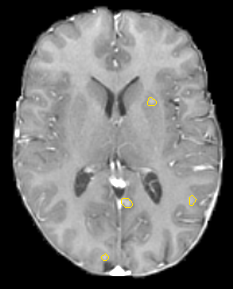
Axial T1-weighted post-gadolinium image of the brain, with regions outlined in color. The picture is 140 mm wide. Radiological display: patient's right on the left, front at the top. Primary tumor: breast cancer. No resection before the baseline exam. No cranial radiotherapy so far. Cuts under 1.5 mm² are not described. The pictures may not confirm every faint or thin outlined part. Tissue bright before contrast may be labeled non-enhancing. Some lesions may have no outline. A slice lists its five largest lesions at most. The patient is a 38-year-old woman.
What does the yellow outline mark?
In the right occipital lobe there is a faint lesion, 4 mm. An enhancing nodule, 7 × 5 mm, lies near the midline. There is a poorly enhancing lesion in the left deep gray matter, measuring 5 × 5 mm. There is a lesion in the left temporoparietal region, measuring 6 × 4 mm. Its enhancement is faint at this level.